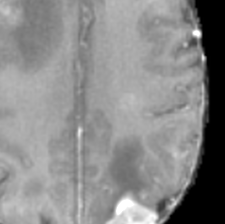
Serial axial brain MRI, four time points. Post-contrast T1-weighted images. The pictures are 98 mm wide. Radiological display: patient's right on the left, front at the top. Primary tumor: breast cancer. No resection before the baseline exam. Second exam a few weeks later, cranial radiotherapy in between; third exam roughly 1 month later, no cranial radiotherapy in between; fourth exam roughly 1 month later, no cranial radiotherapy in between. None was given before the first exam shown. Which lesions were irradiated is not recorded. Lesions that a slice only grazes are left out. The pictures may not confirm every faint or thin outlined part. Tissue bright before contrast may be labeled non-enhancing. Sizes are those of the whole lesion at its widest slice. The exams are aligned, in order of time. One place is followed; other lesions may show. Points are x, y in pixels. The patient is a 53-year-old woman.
First exam: 11 × 7 mm, 0.37 mL, faint, (125, 100).
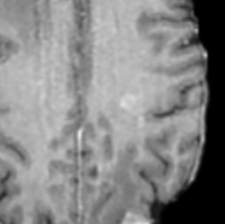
Second exam: 10 × 8 mm, 0.26 mL, faint, (125, 101).
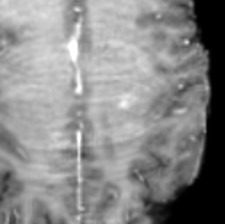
Third exam: 9 × 7 mm, 0.13 mL, faint, (126, 101).
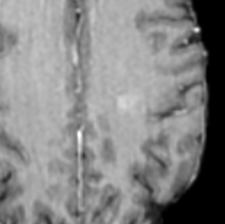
Fourth exam: 13 × 9 mm, 0.39 mL, faint, (127, 102).
The images follow a metastasis in the left frontoparietal region. On the second exam, it measures 10 mm, previously 11 mm (volume 0.37 to 0.26 mL). On the third exam, it measures 9 mm against 10 mm before (volume 0.26 to 0.13 mL). On the fourth exam, it increased from 9 to 13 mm (volume 0.13 to 0.39 mL).